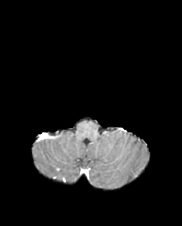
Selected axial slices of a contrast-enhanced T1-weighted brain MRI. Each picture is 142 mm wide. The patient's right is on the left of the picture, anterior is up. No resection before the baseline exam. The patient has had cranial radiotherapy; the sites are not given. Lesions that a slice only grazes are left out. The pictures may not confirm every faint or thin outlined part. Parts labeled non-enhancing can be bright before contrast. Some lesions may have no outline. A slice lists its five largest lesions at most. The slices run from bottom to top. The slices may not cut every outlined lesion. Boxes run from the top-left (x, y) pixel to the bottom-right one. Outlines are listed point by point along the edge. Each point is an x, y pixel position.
Slice 1: Metastasis in the right cerebellar hemisphere, 5 mm.
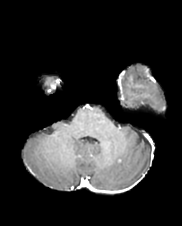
Slice 2: Lesion in the left cerebellar hemisphere, 5 × 5 mm, outline 118,158 124,160 121,164 117,163.
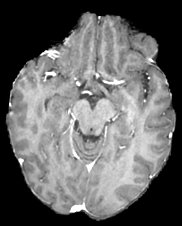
Slice 3: Enhancing metastasis in the right temporal lobe, 5 × 4 mm.
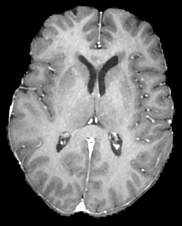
Slice 4: Enhancing nodule in the right frontal lobe, 2 mm; enhancing metastasis in the left fronto-insular region, 4 mm.
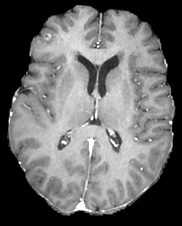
Slice 5: Metastasis in the right frontal lobe, 7 × 7 mm.
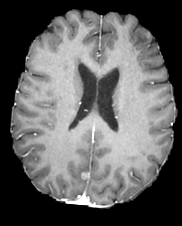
Slice 6: Enhancing lesion in the paramedian parieto-occipital region, 8 × 8 mm; metastasis in the left frontal lobe, 6 × 3 mm.
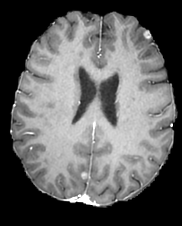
Slice 7: Enhancing metastasis in the paramedian parieto-occipital region, 7 × 7 mm; metastasis in the left frontal lobe, 8 × 7 mm.
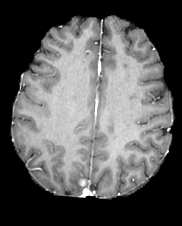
Slice 8: Enhancing nodule in the right parieto-occipital region, 8 × 7 mm; faint lesion in the right frontal lobe, 6 × 6 mm, outline 85,50 91,50 91,56 85,55.
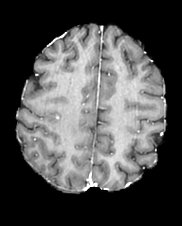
Slice 9: Enhancing lesion in the right frontoparietal region, 4 mm.
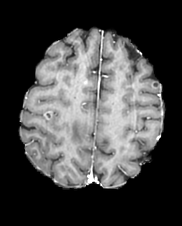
Slice 10: Lesion in the right frontoparietal region, 9 × 8 mm, outline 48,110 52,110 53,112 53,118 51,120 46,120 44,117 44,113; enhancing lesion in the right frontal lobe, 5 mm; enhancing metastasis in the left frontal lobe, 7 × 6 mm.
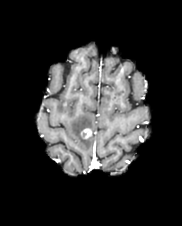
Slice 11: Metastasis in the right frontal lobe, 5 mm; faint lesion in the right frontal region, 4 mm, box (75, 50) to (78, 54); enhancing nodule in the right frontoparietal region, 11 × 9 mm.
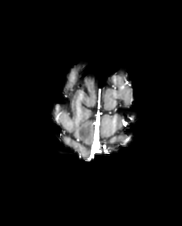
Slice 12: Metastasis in the left frontal region, 5 mm.
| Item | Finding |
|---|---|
| Metastases | 17, total 2.0 mL |
| Largest by volume | 11 × 9 mm in the right frontoparietal region |
| Compartments | 15 supratentorial, 2 infratentorial |